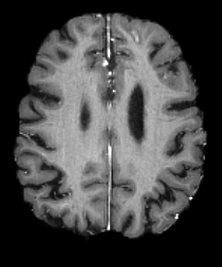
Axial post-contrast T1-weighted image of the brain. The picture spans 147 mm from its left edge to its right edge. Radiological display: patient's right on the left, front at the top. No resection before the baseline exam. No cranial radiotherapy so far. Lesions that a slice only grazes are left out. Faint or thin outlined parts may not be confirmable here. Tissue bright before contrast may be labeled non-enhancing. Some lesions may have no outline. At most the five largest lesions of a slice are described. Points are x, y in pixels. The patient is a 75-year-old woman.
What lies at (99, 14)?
In the paramedian frontal region there is an enhancing nodule, 2 mm.